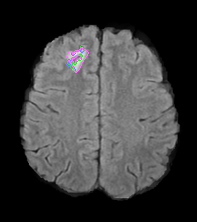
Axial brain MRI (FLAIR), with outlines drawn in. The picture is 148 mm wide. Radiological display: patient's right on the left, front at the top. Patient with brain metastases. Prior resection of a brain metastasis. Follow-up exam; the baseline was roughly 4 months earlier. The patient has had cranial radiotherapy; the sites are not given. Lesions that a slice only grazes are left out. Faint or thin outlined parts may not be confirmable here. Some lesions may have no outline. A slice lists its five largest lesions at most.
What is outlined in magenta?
Edema, covering 1.1 cm² of this slice.
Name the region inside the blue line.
In the right frontal lobe there is outlined tumor tissue, 10 × 4 mm in two parts. Outlined tumor tissue, 11 × 3 mm in two parts, lies in the right frontal lobe.
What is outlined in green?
There is a surgical cavity in the right frontal lobe, 9 × 6 mm on this slice.